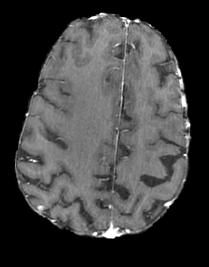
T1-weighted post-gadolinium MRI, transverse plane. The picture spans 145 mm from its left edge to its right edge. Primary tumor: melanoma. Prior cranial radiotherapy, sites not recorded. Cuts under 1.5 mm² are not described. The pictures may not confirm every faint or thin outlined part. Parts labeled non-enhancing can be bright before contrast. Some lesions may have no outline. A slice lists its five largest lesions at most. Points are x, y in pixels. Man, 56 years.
{"lesions on this slice": 2, "cavity": "in the left frontal lobe, 4 mm; (184, 117)", "lesion 1": "enhancing lesion in the right parietal lobe, 6 × 4 mm; (40, 207)", "lesion 2": "metastatic lesion in the right frontal region, 9 × 5 mm, with a part labeled non-enhancing; (101, 13)"}